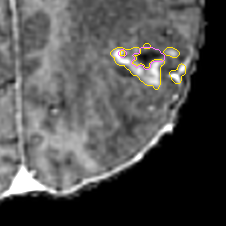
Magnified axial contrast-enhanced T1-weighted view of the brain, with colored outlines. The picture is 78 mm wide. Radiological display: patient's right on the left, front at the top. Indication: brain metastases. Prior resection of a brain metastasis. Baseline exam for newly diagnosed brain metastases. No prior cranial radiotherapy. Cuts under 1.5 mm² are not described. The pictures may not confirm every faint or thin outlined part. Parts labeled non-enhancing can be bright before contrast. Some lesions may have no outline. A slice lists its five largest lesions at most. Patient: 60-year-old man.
Yellow: tumor; magenta: surgical cavity.
Findings: A resection cavity of 11 × 8 mm lies in the left parietal lobe. In the left parietal lobe there is enhancement along the surgical cavity, 20 × 12 mm in two parts. Enhancement along the surgical cavity in the left temporoparietal region measures 5 × 3 mm. In the left temporoparietal region there is enhancing tissue at the cavity margin, 7 × 5 mm.